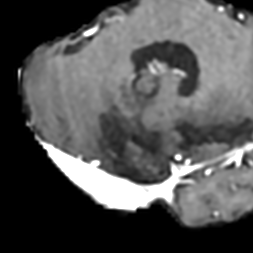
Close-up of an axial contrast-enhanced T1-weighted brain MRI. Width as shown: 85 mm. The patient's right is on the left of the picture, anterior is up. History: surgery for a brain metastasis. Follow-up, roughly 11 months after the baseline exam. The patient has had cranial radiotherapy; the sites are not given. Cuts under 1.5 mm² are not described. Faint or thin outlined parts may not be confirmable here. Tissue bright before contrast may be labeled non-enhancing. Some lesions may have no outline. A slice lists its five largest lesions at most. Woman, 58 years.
There is a surgical cavity in the right posterior fossa, 32 × 26 mm on this slice. Postoperative cavity in the left cerebellar hemisphere, 26 × 14 mm.